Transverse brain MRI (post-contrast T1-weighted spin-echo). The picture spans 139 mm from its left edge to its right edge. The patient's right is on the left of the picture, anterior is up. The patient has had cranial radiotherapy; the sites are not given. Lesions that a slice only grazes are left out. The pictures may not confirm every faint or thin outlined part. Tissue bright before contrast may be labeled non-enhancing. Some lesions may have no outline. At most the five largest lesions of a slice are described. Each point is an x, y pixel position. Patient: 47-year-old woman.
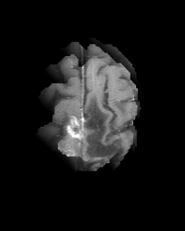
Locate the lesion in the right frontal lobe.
(72, 129).
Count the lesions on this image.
One: 18 × 14 mm in the right frontal lobe.
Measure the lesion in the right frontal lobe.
About 18 × 14 mm.